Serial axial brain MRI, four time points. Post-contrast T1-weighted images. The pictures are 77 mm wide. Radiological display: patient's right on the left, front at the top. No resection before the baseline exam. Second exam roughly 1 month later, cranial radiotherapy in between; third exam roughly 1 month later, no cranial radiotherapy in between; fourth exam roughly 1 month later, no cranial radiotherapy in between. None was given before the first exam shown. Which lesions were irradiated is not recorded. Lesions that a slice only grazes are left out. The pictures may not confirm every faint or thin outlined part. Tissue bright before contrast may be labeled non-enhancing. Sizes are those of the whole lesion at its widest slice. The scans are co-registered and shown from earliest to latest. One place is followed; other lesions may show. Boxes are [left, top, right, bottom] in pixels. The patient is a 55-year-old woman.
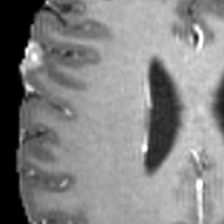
First exam: 11 × 8 mm, 0.34 mL, box [22, 42, 42, 71].
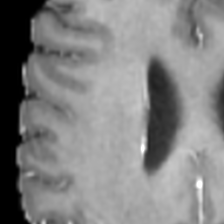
Second exam: no lesion outlined at this place.
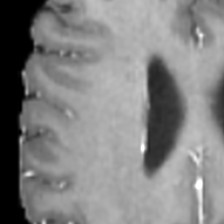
Third exam: no lesion outlined at this place.
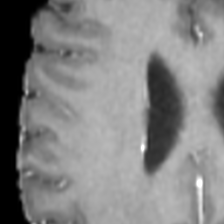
Fourth exam: no lesion outlined at this place.
Findings: Target: a metastasis in the right frontal region. On the second exam, it is no longer outlined (previously 11 mm). On the third exam, it still has no outline. On the fourth exam, it still has no outline.